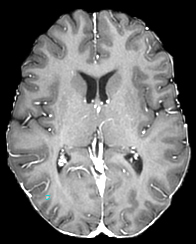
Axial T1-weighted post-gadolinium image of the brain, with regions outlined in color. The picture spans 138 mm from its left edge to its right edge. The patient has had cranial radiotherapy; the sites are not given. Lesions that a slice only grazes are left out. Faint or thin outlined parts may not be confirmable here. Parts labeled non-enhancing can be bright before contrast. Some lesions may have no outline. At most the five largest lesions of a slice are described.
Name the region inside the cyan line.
A lesion, 3 mm, lies in the right occipital lobe. It barely stands out from the surrounding brain here.